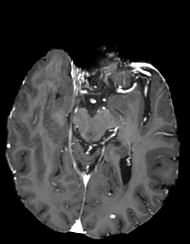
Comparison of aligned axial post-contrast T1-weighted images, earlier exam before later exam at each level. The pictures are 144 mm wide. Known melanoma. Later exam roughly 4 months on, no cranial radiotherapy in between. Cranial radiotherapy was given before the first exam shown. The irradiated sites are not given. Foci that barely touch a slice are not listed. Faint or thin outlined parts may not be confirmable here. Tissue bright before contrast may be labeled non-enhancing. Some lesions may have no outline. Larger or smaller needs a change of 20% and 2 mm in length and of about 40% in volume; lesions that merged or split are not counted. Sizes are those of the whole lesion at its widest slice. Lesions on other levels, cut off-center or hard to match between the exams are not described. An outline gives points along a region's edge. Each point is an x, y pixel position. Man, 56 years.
Level 1, earlier: lesion in the left parieto-occipital region, 5 mm, outline (111, 213) (114, 213) (116, 218) (111, 219) (109, 217).
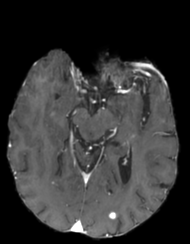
Level 1, later: the lesion in the left parieto-occipital region is larger: 8 mm, previously 5 mm (volume 0.11 to 0.33 mL), outline (111, 211) (117, 213) (117, 219) (111, 220) (108, 218) (108, 213).
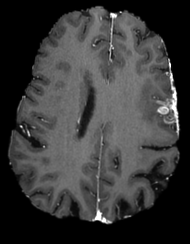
Level 2, earlier: enhancement along the surgical cavity in the left frontal lobe, 24 mm.
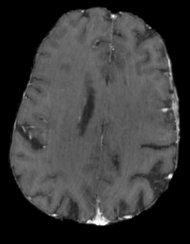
Level 2, later: the enhancement along the surgical cavity in the left frontal lobe has a volume of 0.11 mL, previously 1.4 mL.
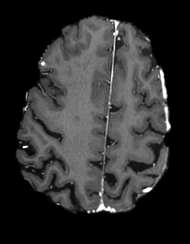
Level 3, earlier: lesion at the surface of the right frontal lobe, 5 mm, outline (43, 61) (46, 63) (46, 66) (40, 65) (40, 62).
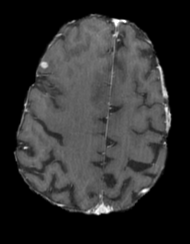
Level 3, later: the lesion at the surface of the right frontal lobe is larger: 8 mm, previously 5 mm, outline (42, 60) (46, 61) (49, 64) (49, 67) (47, 68) (40, 67) (40, 61).
Among the lesions described: two larger.